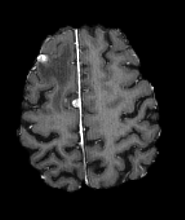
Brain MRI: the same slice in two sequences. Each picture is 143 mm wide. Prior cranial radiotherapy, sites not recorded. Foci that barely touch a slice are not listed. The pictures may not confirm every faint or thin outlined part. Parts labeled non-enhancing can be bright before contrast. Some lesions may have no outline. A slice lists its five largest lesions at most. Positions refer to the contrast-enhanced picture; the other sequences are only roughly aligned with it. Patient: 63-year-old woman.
Contrast-enhanced T1-weighted image.
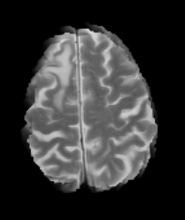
T2-weighted image.
Two lesions are outlined on this slice. An enhancing metastasis in the right frontal lobe measures 10 × 8 mm. Bright T2/FLAIR signal (edema or treatment change) of 66 × 26 mm surrounds it. In the paramedian frontal region there is an enhancing lesion, 8 × 8 mm. Bright T2/FLAIR signal (edema or treatment change) of 9 × 6 mm is outlined beside it.